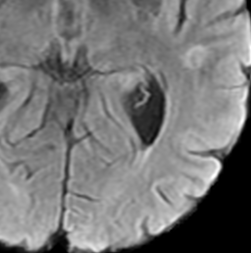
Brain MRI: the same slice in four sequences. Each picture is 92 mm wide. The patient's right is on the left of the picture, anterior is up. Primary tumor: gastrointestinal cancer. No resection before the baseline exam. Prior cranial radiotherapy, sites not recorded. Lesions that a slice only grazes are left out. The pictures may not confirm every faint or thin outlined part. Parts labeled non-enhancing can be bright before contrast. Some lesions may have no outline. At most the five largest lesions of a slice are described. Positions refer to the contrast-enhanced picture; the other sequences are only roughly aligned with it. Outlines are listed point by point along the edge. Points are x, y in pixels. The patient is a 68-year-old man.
T2 FLAIR image.
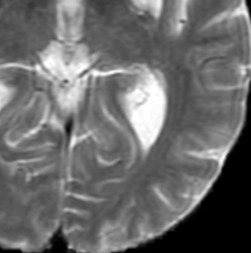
T2-weighted image.
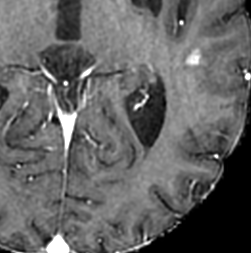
Post-contrast T1-weighted image.
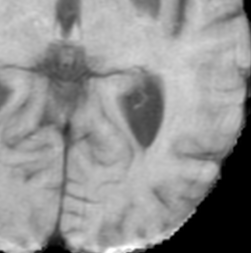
Pre-contrast T1-weighted image.
A metastasis, 8 × 6 mm, lies in the left temporal lobe. T2/FLAIR-bright signal of 8 × 4 mm, in keeping with edema, is outlined beside it. Location in the picture: outline 195,47 203,51 203,63 190,68 184,60.